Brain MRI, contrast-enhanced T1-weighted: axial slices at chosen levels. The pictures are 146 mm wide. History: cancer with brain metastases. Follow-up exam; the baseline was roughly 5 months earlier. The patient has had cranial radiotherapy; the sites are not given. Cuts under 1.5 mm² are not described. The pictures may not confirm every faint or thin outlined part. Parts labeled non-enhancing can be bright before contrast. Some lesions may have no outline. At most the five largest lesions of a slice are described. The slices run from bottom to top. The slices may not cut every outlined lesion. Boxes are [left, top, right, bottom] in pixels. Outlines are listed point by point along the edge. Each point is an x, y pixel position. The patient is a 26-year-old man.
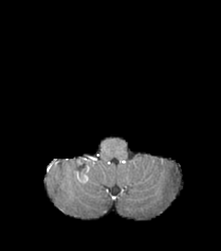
Slice 1: Faint lesion in the left medial cerebellum, 3 mm, box [119, 212, 122, 216].
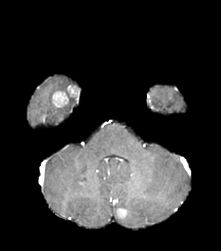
Slice 2: Enhancing mass in the right temporal lobe, 21 × 12 mm, outline 70,84 79,87 78,97 70,98 69,104 63,108 55,107 52,104 53,93 55,91 66,92; metastasis in the left medial cerebellum, 9 × 8 mm, outline 118,208 128,210 128,216 123,220 116,217 116,211.
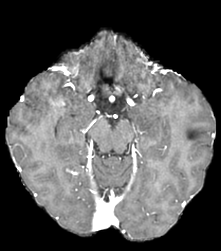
Slice 3: No metastasis recorded here.
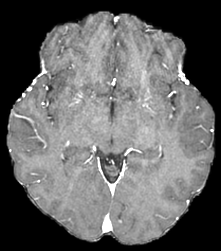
Slice 4: No metastasis recorded here.
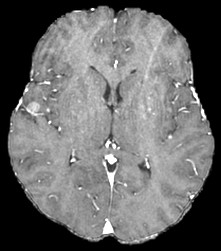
Slice 5: Enhancing lesion in the right frontotemporal region, 9 × 8 mm, outline 33,101 41,104 36,115 27,110 27,105.
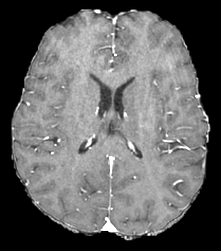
Slice 6: No lesion marked on this slice.
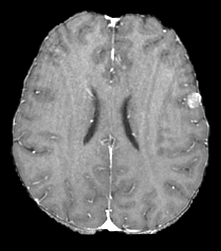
Slice 7: Enhancing nodule in the left frontal lobe, 12 × 11 mm, outline 192,92 199,93 201,96 201,105 197,108 188,107 187,96.
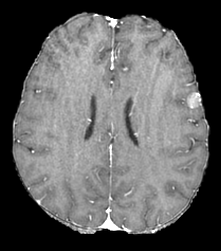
Slice 8: Faint lesion in the left parietal lobe, 2 mm, box [168, 141, 171, 143]; enhancing metastasis in the left frontal lobe, 12 × 11 mm, outline 191,92 196,92 200,94 201,105 197,108 189,108 186,102 186,97.
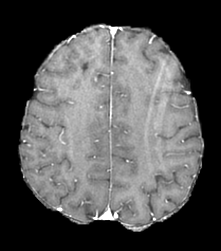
Slice 9: Surgical cavity in the right frontal lobe, 9 × 4 mm; outline 86,62 89,63 88,65 88,69 86,71 85,74 82,74 81,72 82,71 82,67 84,63.
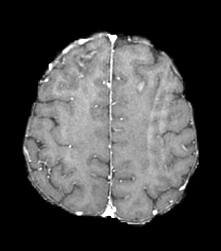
Slice 10: Enhancing tissue at the cavity margin in the right frontal lobe, 22 × 9 mm in three parts, parts at outline 78,61 83,64 83,67 78,64 and outline 82,73 84,77 78,78 and outline 95,51 97,51 93,54 90,58 88,57 82,57 82,55 85,56 88,55 90,54 91,52 94,52; lesion in the left frontal lobe, 7 × 5 mm, outline 140,82 144,82 145,83 145,88 143,89 142,91 139,91 137,88 138,84; surgical cavity in the right frontal lobe, 8 × 3 mm; parts at outline 76,63 84,68 81,72 78,72 78,68 and outline 78,57 90,60 89,62 80,62 78,60.
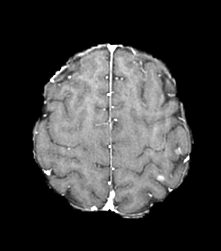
Slice 11: Enhancing metastasis in the left parietal lobe, 6 × 5 mm, outline 161,174 166,178 164,182 157,180 157,176; metastasis in the left parietal lobe, 6 × 5 mm, outline 179,146 183,150 181,156 173,152.
Findings: Number of metastases: eight; total tumor volume 3.0 mL. The largest by volume, 21 × 12 mm, is in the right temporal lobe. Seven lie above the tentorium and one below it. Surgical cavity in the right frontal lobe, 18 × 8 mm, with 0.33 mL of enhancing tissue at its margin.
Impression: Multiple brain metastases.